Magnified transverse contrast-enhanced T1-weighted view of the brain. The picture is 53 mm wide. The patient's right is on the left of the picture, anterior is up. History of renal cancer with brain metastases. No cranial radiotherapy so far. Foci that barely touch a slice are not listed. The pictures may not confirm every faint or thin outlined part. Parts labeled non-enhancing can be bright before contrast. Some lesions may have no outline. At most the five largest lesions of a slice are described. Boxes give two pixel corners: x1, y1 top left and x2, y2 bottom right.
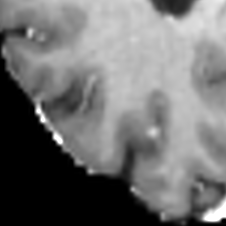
- In the right parieto-occipital region there is an enhancing metastasis, 4 mm. In the picture: box x1=146 y1=128 x2=161 y2=138.